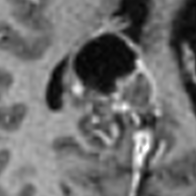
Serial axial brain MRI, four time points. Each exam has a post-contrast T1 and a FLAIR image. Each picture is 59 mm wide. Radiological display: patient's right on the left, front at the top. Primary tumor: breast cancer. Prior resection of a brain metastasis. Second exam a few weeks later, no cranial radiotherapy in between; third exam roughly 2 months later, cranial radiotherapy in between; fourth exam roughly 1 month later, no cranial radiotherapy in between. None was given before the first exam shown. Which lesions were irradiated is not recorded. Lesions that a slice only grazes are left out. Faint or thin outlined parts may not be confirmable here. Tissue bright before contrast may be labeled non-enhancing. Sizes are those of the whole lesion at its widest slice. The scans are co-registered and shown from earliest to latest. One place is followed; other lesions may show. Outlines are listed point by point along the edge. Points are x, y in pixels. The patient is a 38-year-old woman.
First exam: 25 × 11 mm, 0.94 mL in seven parts, largest parts at outline 110,123 118,125 118,139 115,145 107,149 95,136 94,130 101,130 111,137 113,132 109,129 and outline 137,60 145,62 147,66 153,70 156,82 158,84 157,92 153,89 153,81 149,78 146,71 139,66 136,61 and outline 73,82 83,86 83,97 71,92.
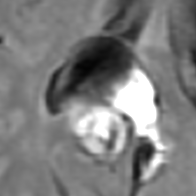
First exam, FLAIR: edema 12 × 9 mm at this level.
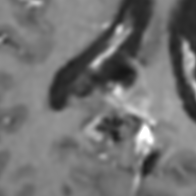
Second exam: 24 × 21 mm, 3.1 mL in two parts, faint, parts at outline 114,86 131,88 133,93 146,103 144,115 133,116 129,121 118,118 106,119 104,125 98,127 98,131 111,135 116,148 98,146 92,150 87,149 81,139 86,121 92,117 90,104 86,98 93,93 110,92 and outline 124,125 130,128 130,132 121,138 121,128.
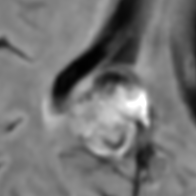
Second exam, FLAIR: edema 21 × 15 mm at this level.
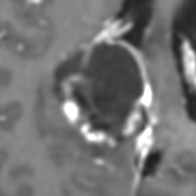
Third exam: 34 × 24 mm, 6.4 mL in two parts, outline 95,37 124,39 142,54 149,71 151,99 142,109 142,122 114,146 89,144 82,138 78,125 68,123 58,109 60,77 80,69 88,82 73,86 72,98 88,117 88,127 118,138 130,103 141,93 142,81 127,50 116,44 93,46 88,61 79,67 82,45.
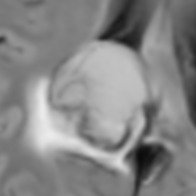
Third exam, FLAIR: edema 40 × 32 mm at this level.
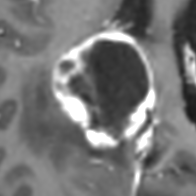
Fourth exam: 37 × 30 mm, 8.4 mL, outline 105,29 144,45 157,78 145,129 121,147 87,143 52,96 61,54, with a gap at outline 104,41 129,44 139,54 151,91 129,120 112,130 92,130 90,113 69,85 86,72 84,53.
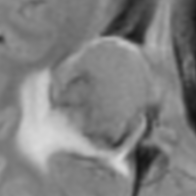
Fourth exam, FLAIR: edema 42 × 26 mm at this level.
Target: enhancing tissue at the cavity margin in the right cerebral hemisphere. On the second exam, it has a volume of 3.1 mL, previously 0.94 mL. On the third exam, it has a volume of 6.4 mL, previously 3.1 mL. On the fourth exam, it has a volume of 8.4 mL, previously 6.4 mL.